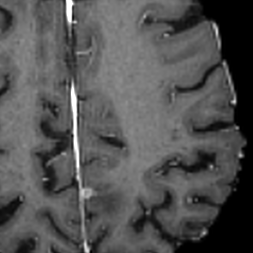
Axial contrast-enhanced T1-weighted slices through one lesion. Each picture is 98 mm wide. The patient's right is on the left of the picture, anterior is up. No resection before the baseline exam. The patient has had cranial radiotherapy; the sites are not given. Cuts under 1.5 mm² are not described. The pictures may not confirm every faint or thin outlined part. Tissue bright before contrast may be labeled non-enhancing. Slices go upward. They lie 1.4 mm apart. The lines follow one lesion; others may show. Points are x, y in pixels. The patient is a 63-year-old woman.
Slice 1: the lesion has no outline here.
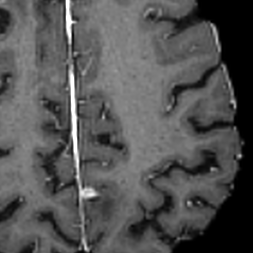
Slice 2: 2 mm, faint, (52, 78).
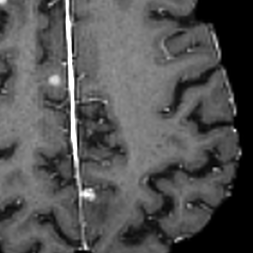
Slice 3: 5 × 4 mm, (53, 79).
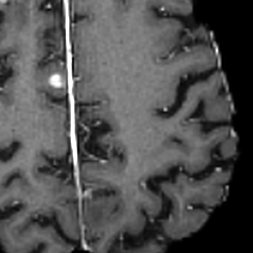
Slice 4: 7 × 6 mm, (56, 80).
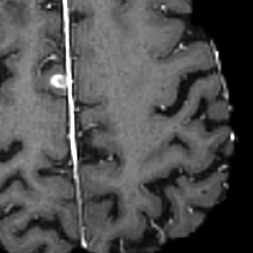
Slice 5: 8 × 6 mm, (58, 81).
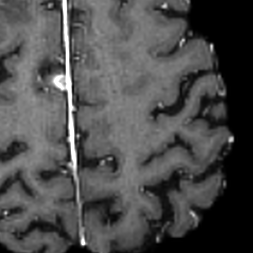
Slice 6: 7 × 7 mm, (58, 81).
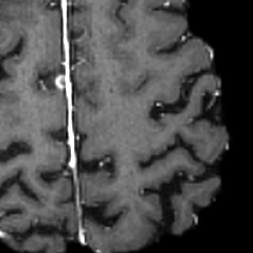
Slice 7: 6 × 5 mm, (59, 81).
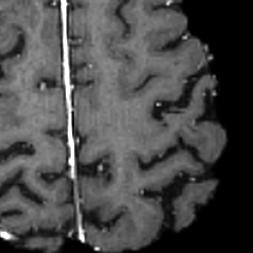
Slice 8: the lesion has no outline here.
{"lesion": "metastasis in the paramedian frontal region", "size": "8 × 6 mm axial, 8 mm high, 0.18 mL"}